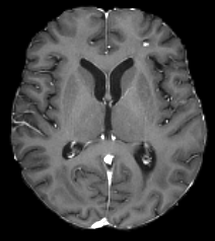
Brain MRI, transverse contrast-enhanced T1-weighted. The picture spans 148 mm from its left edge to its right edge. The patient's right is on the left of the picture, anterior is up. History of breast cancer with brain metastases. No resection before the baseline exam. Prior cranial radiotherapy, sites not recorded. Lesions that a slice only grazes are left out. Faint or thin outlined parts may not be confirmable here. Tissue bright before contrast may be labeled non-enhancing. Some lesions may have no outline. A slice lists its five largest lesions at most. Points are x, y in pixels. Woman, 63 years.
Findings: In the left frontal lobe there is an enhancing lesion, 5 × 5 mm. Location in the picture: (145, 44).
Impression: Enhancing metastasis in the left frontal lobe.